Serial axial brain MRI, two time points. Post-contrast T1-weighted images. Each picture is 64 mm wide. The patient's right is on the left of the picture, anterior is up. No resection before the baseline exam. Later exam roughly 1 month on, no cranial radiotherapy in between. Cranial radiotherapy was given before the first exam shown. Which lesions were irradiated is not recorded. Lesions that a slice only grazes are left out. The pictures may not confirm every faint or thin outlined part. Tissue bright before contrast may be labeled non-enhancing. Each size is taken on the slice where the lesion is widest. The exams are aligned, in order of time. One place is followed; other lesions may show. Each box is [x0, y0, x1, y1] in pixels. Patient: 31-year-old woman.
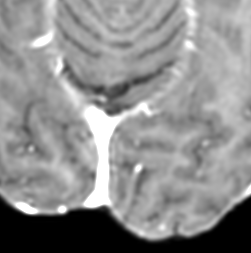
First exam: 2 mm, 0.007 mL, box [159, 225, 167, 233].
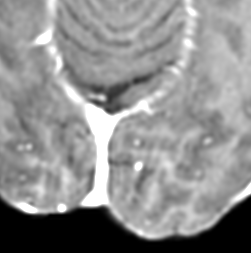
Second exam: no lesion outlined at this place.
{"lesion": "lesion in the left occipital lobe", "second exam": "is no longer outlined (previously 2 mm)"}